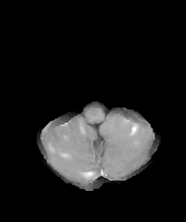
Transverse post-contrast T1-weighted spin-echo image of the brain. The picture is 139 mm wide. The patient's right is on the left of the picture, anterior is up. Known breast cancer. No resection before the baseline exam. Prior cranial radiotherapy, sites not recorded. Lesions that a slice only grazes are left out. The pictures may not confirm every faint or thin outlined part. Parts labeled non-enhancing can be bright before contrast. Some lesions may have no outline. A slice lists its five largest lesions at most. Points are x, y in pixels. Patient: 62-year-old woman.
- In the right cerebellar hemisphere there is a lesion, 8 × 5 mm. It barely stands out from the surrounding brain here. Location in the picture: (52, 151).
- A lesion in the right cerebellar hemisphere measures 5 × 4 mm. It is faint on this slice. In the picture: (94, 172).